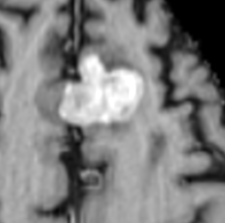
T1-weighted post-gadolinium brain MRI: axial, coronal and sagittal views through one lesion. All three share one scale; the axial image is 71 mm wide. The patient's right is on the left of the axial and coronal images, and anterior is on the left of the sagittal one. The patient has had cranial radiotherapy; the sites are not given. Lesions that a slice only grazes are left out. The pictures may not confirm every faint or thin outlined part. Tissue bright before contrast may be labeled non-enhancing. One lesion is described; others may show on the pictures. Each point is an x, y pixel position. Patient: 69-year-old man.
Axial: 31 × 24 mm, (108, 96).
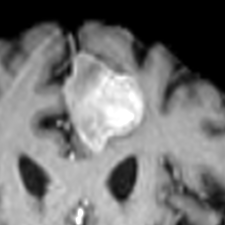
Coronal: 32 × 26 mm, (103, 102).
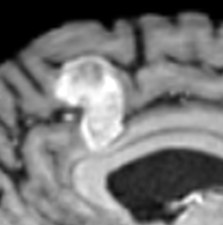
Sagittal: 31 × 22 mm, (88, 83).
- The images show a lesion in the left frontal lobe.
- Overall size: 31 × 24 mm axially, 31 mm craniocaudally; volume 7.4 mL.
- The part labeled non-enhancing makes up 64% of its volume.